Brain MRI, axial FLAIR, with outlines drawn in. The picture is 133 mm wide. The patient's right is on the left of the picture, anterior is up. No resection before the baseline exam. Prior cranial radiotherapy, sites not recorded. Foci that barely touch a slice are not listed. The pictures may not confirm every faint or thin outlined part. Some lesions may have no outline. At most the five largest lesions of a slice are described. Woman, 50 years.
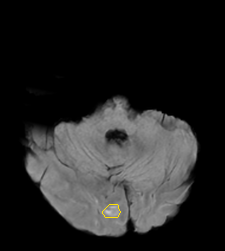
Yellow: edema.